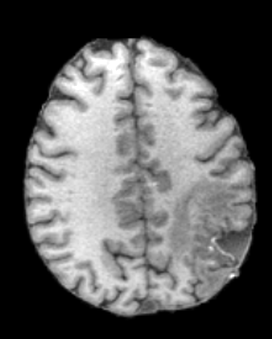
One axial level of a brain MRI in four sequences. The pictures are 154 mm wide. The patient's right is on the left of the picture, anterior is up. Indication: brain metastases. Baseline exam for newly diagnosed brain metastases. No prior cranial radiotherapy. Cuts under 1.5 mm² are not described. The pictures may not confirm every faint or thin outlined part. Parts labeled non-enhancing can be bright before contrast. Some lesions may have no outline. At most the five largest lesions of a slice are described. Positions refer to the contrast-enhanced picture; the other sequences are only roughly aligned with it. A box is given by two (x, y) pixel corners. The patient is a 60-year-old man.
Pre-contrast T1-weighted image.
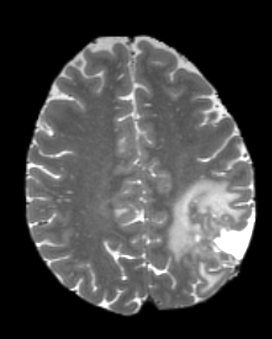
T2-weighted image.
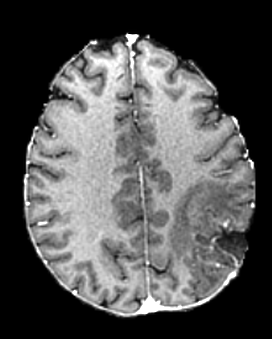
T1-weighted post-gadolinium image.
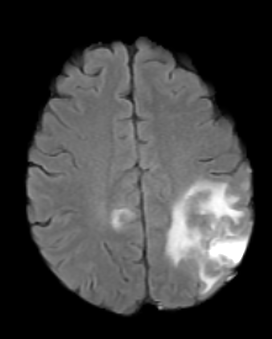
T2 FLAIR image.
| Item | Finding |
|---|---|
| Cavity | in the left parietal lobe, 26 × 20 mm, edema 66 × 43 mm; box (207, 228)-(251, 260) |
| Lesion 1 | enhancement along the surgical cavity in the left parietal lobe, 7 × 4 mm, within the edema around the cavity; box (222, 218)-(231, 227) |